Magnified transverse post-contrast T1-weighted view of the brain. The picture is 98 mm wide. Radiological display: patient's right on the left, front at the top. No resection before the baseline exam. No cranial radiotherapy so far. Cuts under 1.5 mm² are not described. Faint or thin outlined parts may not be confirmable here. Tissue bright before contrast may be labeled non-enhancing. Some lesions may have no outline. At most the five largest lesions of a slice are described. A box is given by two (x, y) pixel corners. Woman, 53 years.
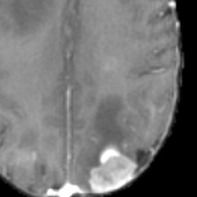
- A faint lesion in the right parieto-occipital region measures 10 × 8 mm. Position: box (17, 151)-(37, 165).
- There is an enhancing mass in the left parieto-occipital region, measuring 27 × 22 mm. Location in the picture: box (88, 145)-(138, 193).
- There is a poorly enhancing lesion in the left frontoparietal region, measuring 11 × 10 mm. Position: box (101, 56)-(120, 72).